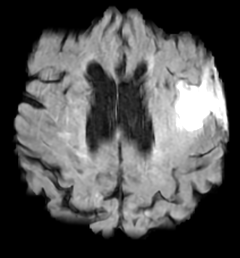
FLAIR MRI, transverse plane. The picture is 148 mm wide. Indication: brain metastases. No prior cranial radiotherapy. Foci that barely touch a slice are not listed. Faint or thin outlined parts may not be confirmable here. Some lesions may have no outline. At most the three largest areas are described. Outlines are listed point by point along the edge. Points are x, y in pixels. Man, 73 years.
Bright signal of 52 × 34 mm borders the surgical cavity in the left frontal lobe. Extent of the bright signal: outline 181,80 185,85 174,95 178,98 177,113 181,125 189,133 199,130 203,130 203,134 181,158 164,158 154,161 155,106 161,94 171,96 176,83.